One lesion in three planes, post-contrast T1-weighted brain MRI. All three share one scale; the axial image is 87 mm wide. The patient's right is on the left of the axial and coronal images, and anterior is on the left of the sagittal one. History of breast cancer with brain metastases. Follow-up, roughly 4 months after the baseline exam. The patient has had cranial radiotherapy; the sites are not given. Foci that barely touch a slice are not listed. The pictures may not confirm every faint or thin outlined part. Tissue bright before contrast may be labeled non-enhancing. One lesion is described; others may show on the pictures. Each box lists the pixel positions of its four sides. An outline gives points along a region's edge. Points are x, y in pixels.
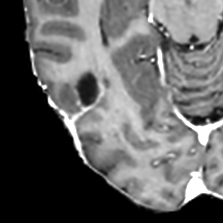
Axial: 19 mm long and up to 3 mm thick, outline (99, 82) (105, 84) (106, 86) (106, 93) (102, 98) (102, 100) (91, 111) (85, 113) (76, 122) (73, 122) (71, 117) (80, 109) (80, 107) (77, 105) (77, 101) (85, 107) (91, 105) (96, 100) (97, 96) (100, 93) (100, 87) (98, 85).
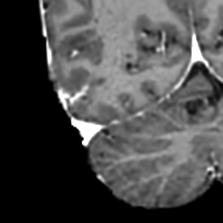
Coronal: 11 mm long and up to 4 mm thick, outline (87, 83) (91, 86) (91, 94) (82, 96) (75, 105) (71, 105) (69, 100) (76, 94) (76, 91) (78, 91) (80, 87).
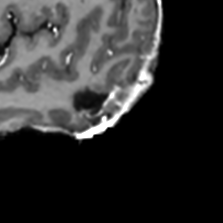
Sagittal: 20 × 6 mm in three parts, parts at box left=78, top=111, right=91, bottom=118 and box left=97, top=109, right=104, bottom=114 and outline (114, 85) (120, 86) (122, 89) (121, 92) (118, 93) (115, 96) (114, 100) (111, 100) (108, 103) (106, 107) (102, 107) (102, 104) (108, 98) (108, 95) (110, 93) (110, 91) (112, 90) (112, 88).
The images show enhancing tissue at the cavity margin in the right temporal lobe. It extends over 19 mm in the axial plane and 15 mm in height; volume 0.27 mL.